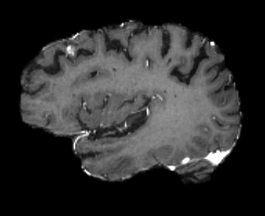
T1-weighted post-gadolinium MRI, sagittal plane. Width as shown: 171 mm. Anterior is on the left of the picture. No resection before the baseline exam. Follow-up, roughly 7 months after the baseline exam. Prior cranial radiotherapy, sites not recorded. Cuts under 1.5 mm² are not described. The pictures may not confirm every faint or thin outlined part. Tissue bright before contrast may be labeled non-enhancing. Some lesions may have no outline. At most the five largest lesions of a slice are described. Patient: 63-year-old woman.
{"lesion 1": "enhancing nodule in the right frontal lobe, 8 × 6 mm"}